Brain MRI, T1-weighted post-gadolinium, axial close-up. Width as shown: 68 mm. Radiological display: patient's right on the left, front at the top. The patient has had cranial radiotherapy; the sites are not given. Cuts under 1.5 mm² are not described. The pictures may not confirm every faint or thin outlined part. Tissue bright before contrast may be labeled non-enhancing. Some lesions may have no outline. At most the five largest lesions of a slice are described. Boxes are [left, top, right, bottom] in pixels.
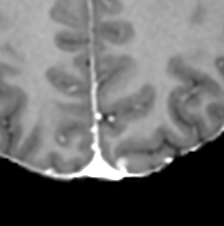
A metastasis in the left parieto-occipital region measures 4 mm. Position: box [115, 156, 128, 170].